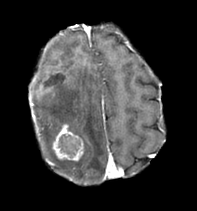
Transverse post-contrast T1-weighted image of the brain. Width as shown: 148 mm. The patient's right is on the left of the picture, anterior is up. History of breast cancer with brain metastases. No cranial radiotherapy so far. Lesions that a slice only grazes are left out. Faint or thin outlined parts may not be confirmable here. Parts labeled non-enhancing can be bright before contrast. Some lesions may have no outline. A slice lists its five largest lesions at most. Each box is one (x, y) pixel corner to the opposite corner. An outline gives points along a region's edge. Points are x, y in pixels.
There is a surgical cavity in the right frontal lobe, 20 × 11 mm on this slice. Position: box (43, 72) to (66, 89). Enhancement along the surgical cavity, 20 × 11 mm, lies in the right frontal lobe. It barely stands out from the surrounding brain here. Position: outline 49,75 49,79 44,81 43,85 46,89 48,87 54,87 51,92 41,96 37,99 36,90 41,84 42,79. In the right frontoparietal region there is a metastasis, 32 × 26 mm. Position: box (51, 123) to (86, 163). Enhancing tissue at the cavity margin in the right frontal lobe measures 8 × 2 mm. Its enhancement is faint at this level. Location in the picture: box (53, 71) to (63, 73).